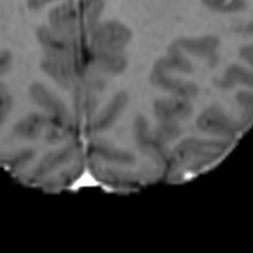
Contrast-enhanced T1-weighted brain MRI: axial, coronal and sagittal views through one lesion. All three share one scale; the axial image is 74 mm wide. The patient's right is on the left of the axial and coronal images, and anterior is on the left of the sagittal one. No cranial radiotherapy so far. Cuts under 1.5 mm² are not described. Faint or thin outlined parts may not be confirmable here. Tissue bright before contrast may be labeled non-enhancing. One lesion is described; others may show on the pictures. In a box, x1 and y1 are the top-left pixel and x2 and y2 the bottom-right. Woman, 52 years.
Axial: 5 mm, box x1=182 y1=170 x2=198 y2=182.
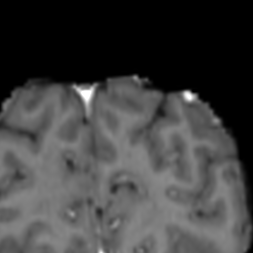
Coronal: 5 mm, box x1=182 y1=90 x2=198 y2=103.
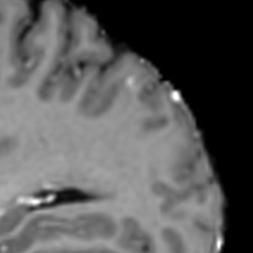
Sagittal: 4 mm, box x1=170 y1=90 x2=182 y2=103.
Findings: There is an enhancing metastasis in the left parieto-occipital region. It measures 5 mm in the axial plane and 4 mm in total height, with a volume of 0.03 mL.